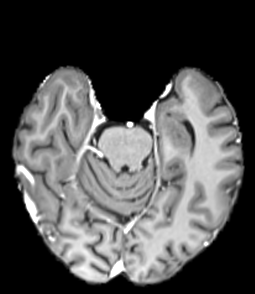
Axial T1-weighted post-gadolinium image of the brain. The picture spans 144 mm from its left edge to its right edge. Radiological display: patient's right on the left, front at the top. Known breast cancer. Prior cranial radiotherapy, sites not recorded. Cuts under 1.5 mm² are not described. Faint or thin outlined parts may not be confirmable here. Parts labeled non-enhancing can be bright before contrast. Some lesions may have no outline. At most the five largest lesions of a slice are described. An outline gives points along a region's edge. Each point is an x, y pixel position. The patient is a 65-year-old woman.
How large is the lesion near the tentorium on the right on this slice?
About 8 × 4 mm.
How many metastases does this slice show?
One: 8 × 4 mm near the tentorium on the right.